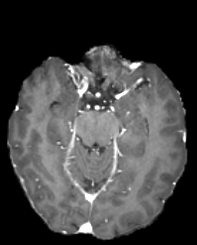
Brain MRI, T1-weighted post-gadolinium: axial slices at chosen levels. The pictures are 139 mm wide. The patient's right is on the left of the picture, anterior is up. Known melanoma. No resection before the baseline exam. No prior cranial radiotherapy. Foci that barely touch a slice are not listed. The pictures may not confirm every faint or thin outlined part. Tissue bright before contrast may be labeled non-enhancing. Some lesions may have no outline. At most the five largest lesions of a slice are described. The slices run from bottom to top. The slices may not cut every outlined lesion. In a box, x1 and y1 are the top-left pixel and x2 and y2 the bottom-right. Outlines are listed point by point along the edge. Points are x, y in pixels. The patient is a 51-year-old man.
Slice 1: Enhancing nodule in the left temporo-occipital region, 3 mm, box x1=128 y1=187 x2=132 y2=191.
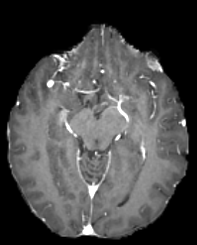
Slice 2: Enhancing nodule in the right temporo-insular region, 7 × 5 mm, box x1=47 y1=79 x2=54 y2=89; faint lesion in the left temporal lobe, 2 mm, box x1=162 y1=148 x2=164 y2=151.
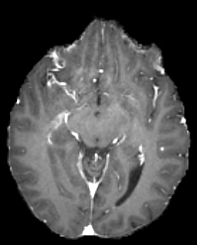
Slice 3: Metastasis in the right temporo-insular region, 5 mm, box x1=47 y1=83 x2=53 y2=89; enhancing metastasis in the left temporal lobe, 4 mm, box x1=160 y1=146 x2=165 y2=152.
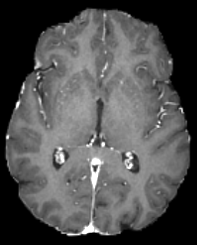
Slice 4: Enhancing metastasis in the left frontal lobe, 3 mm, box x1=168 y1=59 x2=172 y2=63.
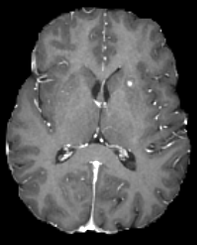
Slice 5: Lesion in the left deep gray matter, 11 × 8 mm, box x1=123 y1=80 x2=138 y2=91; faint lesion in the left fronto-insular region, 2 mm, box x1=146 y1=69 x2=149 y2=72.
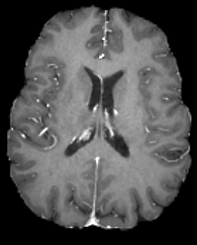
Slice 6: Lesion in the left fronto-insular region, 3 mm, box x1=146 y1=80 x2=149 y2=84.
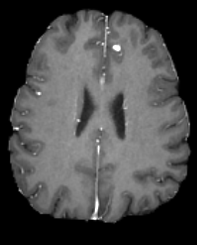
Slice 7: Enhancing lesion in the right frontal lobe, 4 mm, box x1=37 y1=92 x2=42 y2=95; ring-enhancing lesion in the left frontal lobe, 9 × 7 mm, box x1=112 y1=45 x2=122 y2=56.
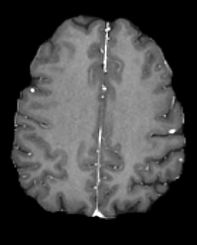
Slice 8: Metastasis in the right frontal lobe, 4 mm, box x1=30 y1=88 x2=34 y2=93; enhancing metastasis in the left frontoparietal region, 5 mm, box x1=169 y1=129 x2=175 y2=133; enhancing metastasis in the left parietal lobe, 3 mm, box x1=178 y1=158 x2=182 y2=162.
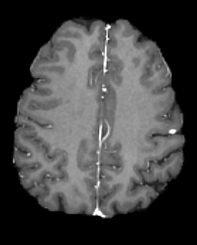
Slice 9: Enhancing nodule in the left frontoparietal region, 6 × 5 mm, box x1=169 y1=129 x2=177 y2=135.
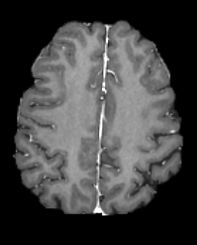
Slice 10: Enhancing nodule in the right frontal lobe, 3 mm, box x1=62 y1=47 x2=65 y2=50; enhancing metastasis in the left frontoparietal region, 4 mm, box x1=170 y1=129 x2=175 y2=133.
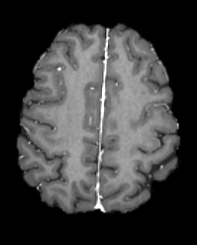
Slice 11: Metastasis in the right frontal lobe, 5 mm, box x1=56 y1=66 x2=62 y2=71.
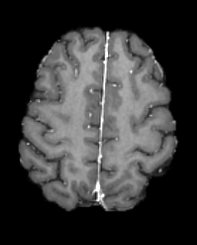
Slice 12: Faint lesion in the right frontal lobe, 5 mm, box x1=39 y1=119 x2=45 y2=123; enhancing lesion in the left frontal lobe, 3 mm, box x1=130 y1=69 x2=133 y2=73.
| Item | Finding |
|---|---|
| Metastases | 16, total 0.83 mL |
| Largest by volume | 9 × 7 mm in the left frontal lobe |